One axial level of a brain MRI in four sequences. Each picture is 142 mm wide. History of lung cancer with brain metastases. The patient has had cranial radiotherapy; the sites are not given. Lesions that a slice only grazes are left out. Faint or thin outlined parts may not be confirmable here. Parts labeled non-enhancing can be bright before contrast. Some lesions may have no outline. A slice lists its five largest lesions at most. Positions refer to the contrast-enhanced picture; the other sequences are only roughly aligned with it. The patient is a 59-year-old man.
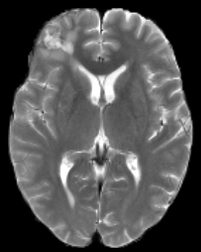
T2-weighted image.
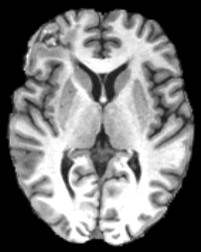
Pre-contrast T1-weighted image.
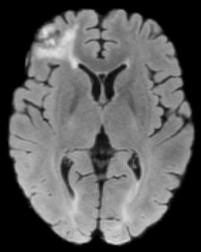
T2 FLAIR image.
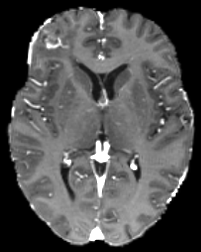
Post-contrast T1-weighted image.
Findings: A resection cavity of 14 × 10 mm lies in the right frontal lobe. T2/FLAIR-bright signal of 37 × 29 mm, edema or treatment change, borders it. Enhancement along the surgical cavity in the right frontal lobe measures 19 mm long and up to 5 mm thick. The bright signal around the cavity reaches it.
Impression: Enhancement along the surgical cavity in the right frontal lobe.